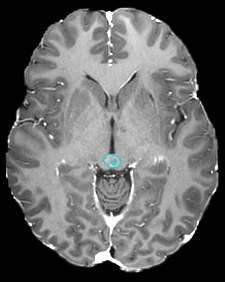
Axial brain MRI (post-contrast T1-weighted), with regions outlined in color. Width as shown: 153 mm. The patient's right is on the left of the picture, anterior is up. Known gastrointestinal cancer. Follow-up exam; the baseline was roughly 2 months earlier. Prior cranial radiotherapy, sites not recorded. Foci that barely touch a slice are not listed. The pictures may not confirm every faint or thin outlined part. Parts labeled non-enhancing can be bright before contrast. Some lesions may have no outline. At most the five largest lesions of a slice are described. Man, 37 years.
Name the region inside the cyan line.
A lesion, 11 × 9 mm, lies near the midline. It barely stands out from the surrounding brain here.